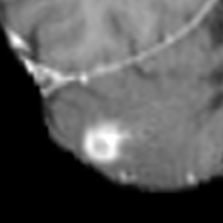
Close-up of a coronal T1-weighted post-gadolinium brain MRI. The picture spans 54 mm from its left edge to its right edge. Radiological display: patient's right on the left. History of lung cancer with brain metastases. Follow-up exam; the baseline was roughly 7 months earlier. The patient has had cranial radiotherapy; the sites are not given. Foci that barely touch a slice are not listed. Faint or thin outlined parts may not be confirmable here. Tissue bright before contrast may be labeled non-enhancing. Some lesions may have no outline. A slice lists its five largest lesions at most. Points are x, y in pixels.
- A metastasis, 12 × 12 mm, lies in the right cerebellar hemisphere. Position: (104, 143).